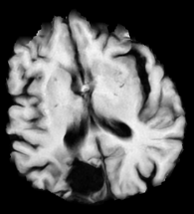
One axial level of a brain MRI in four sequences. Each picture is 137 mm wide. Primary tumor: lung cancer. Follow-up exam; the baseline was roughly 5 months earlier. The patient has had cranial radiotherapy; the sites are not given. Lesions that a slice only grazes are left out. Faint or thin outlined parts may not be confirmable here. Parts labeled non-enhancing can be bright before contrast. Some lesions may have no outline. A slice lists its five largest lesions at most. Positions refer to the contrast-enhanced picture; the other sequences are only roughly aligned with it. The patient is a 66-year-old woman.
Unenhanced T1-weighted image.
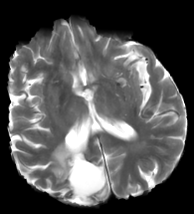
T2-weighted image.
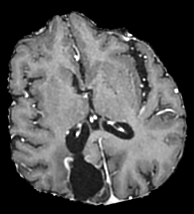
Post-contrast T1-weighted image.
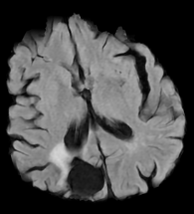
T2 FLAIR image.
Findings: A resection cavity of 37 × 27 mm lies in the right parieto-occipital region. T2/FLAIR-bright signal of 26 × 16 mm, edema or treatment change, borders it. Enhancing tissue at the cavity margin in the right parietal lobe measures 20 × 10 mm in two parts. The bright signal around the cavity reaches it.
Impression: Enhancing tissue at the cavity margin in the right parietal lobe.